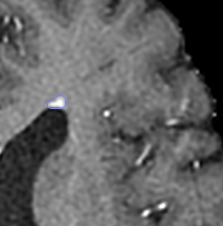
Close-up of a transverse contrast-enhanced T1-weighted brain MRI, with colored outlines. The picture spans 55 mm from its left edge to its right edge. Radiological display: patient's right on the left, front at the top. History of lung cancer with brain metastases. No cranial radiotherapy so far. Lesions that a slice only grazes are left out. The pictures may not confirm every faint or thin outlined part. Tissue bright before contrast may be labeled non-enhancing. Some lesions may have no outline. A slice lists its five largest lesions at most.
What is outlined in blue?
In the left fronto-insular region there is an enhancing lesion, 5 mm.